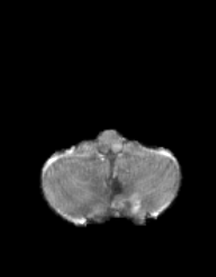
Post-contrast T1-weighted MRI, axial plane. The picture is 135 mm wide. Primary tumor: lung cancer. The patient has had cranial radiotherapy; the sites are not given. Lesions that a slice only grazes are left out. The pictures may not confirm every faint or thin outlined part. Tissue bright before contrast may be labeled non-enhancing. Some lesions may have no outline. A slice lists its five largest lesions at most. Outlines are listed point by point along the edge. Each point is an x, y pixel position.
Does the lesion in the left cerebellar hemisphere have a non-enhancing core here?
No non-enhancing core is outlined in it.
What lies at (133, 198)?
In the left cerebellar hemisphere there is enhancing tissue at the cavity margin, 15 × 15 mm.
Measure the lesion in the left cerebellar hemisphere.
About 15 × 15 mm.